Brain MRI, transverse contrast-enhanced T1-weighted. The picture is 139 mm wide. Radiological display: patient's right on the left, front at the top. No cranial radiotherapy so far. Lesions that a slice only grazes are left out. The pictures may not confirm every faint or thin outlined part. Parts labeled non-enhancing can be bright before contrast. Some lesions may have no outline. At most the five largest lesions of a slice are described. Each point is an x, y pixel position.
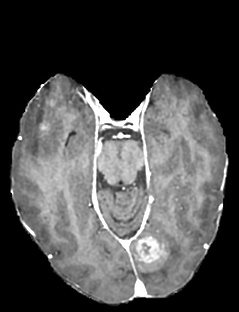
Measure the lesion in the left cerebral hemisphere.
About 23 × 21 mm.
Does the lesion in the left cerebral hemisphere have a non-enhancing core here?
Yes, a non-enhancing core is outlined in it.